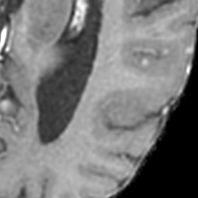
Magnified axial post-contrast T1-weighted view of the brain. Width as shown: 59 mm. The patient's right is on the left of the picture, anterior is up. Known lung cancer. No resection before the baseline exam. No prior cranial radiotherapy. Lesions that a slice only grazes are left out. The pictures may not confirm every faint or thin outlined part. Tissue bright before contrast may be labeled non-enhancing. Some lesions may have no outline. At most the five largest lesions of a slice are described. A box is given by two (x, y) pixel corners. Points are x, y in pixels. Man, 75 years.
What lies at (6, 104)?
In the left parieto-occipital region there is a metastasis, 4 mm in the part shown.
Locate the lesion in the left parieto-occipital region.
Box (0, 100)-(11, 111).